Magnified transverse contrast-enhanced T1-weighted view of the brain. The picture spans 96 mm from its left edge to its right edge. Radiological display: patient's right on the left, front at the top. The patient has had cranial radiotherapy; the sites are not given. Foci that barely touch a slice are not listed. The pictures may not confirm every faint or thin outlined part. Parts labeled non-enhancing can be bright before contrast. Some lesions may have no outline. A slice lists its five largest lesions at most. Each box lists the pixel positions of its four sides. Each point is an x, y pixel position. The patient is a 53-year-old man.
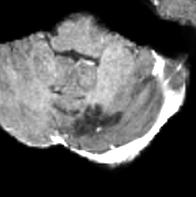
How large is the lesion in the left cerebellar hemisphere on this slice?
About 4 mm.
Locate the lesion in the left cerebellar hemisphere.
Box left=96, top=126, right=102, bottom=132.